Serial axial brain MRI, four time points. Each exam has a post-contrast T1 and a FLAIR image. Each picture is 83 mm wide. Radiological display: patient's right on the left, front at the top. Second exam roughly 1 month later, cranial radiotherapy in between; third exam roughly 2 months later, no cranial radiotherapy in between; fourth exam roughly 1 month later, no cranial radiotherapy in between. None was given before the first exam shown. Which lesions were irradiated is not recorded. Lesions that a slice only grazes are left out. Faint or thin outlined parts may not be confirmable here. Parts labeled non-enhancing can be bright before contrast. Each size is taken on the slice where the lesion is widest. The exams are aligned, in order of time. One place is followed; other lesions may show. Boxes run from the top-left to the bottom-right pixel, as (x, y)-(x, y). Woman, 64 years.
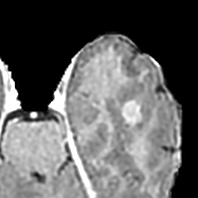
First exam: 14 × 10 mm, 1.1 mL, box (120, 97)-(143, 125).
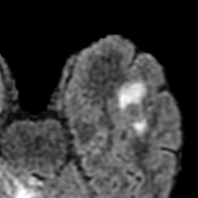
First exam, FLAIR: edema 15 × 10 mm at this level, 2.1 mL in all.
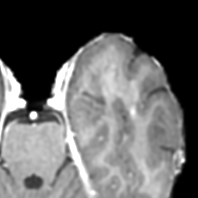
Second exam: 6 × 4 mm, 0.07 mL in two parts, box (128, 105)-(135, 118).
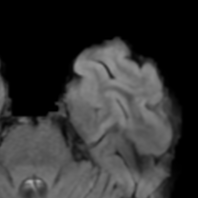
Second exam, FLAIR image.
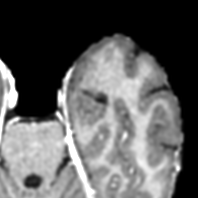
Third exam: 3 mm, 0.007 mL, box (131, 107)-(137, 113).
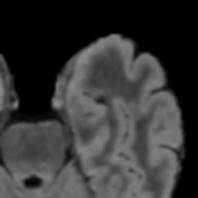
Third exam, FLAIR: edema 8 × 4 mm at this level, 0.10 mL in all.
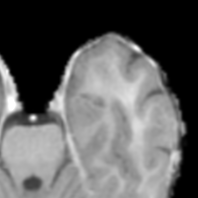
Fourth exam: no lesion outlined at this place.
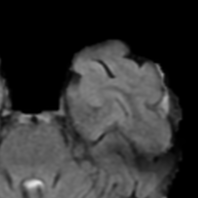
Fourth exam, FLAIR image.
The images follow a lesion in the left temporal lobe. On the second exam, it has a volume of 0.07 mL, previously 1.1 mL. On the third exam, it has a volume of 0.007 mL, previously 0.07 mL. On the fourth exam, it is not outlined any more (3 mm before).